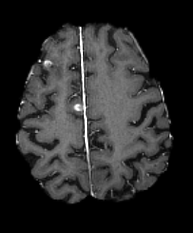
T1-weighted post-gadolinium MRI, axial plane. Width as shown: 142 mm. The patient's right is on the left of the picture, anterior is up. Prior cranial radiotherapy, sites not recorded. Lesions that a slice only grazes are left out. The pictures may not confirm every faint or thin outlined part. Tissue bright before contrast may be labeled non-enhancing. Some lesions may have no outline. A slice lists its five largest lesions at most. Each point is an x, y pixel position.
- Two lesions are outlined on this slice.
- An enhancing metastasis, 6 × 6 mm, lies in the right frontal lobe. In the picture: (46, 62).
- In the paramedian frontal region there is a metastasis, 8 × 6 mm. In the picture: (78, 107).